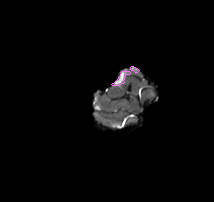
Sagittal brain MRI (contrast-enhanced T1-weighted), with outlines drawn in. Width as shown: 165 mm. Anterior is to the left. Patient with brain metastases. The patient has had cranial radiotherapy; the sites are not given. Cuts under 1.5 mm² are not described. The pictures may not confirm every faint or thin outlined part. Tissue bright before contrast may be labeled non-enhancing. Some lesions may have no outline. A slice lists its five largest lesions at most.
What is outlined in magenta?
A thin, surface-based enhancing metastasis over the right parietal region measures 17 mm long and up to 4 mm thick. There is a metastasis at the surface of the right parietal region, measuring 7 × 3 mm.